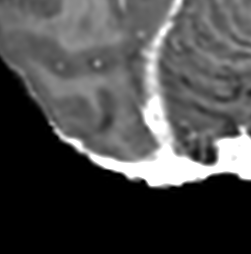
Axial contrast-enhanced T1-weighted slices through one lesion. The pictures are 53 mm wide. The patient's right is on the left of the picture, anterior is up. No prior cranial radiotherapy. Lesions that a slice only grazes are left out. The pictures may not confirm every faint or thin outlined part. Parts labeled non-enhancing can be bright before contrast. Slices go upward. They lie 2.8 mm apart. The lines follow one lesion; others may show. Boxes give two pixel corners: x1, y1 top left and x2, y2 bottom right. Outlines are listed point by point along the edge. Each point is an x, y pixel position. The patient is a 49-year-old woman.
Slice 1: the lesion has no outline here.
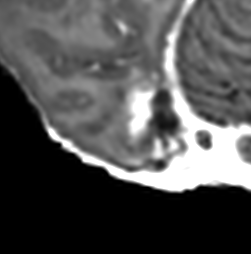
Slice 2: 11 mm long and up to 3 mm thick, outline 130,89 151,89 153,93 151,99 141,100 136,109 139,131 134,139 129,137 126,104.
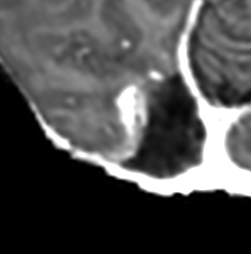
Slice 3: 14 mm long and up to 4 mm thick, outline 151,72 160,72 163,78 147,83 130,104 136,120 128,129 122,128 119,113 112,107 113,99 129,83 144,82.
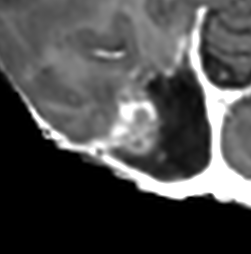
Slice 4: 8 × 4 mm, box x1=112 y1=89 x2=131 y2=126.
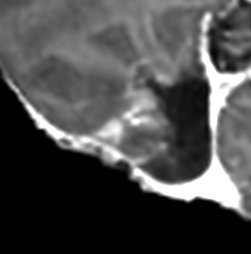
Slice 5: 16 × 9 mm in three parts, parts at box x1=112 y1=99 x2=139 y2=123 and outline 142,57 151,59 156,69 166,73 171,81 157,82 142,66 136,75 136,87 132,95 128,96 126,90 129,85 129,67 and box x1=144 y1=92 x2=156 y2=108.
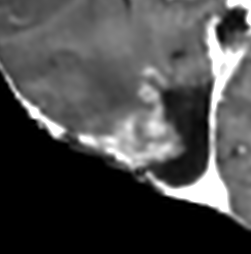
Slice 6: 20 × 13 mm, box x1=114 y1=65 x2=176 y2=159.
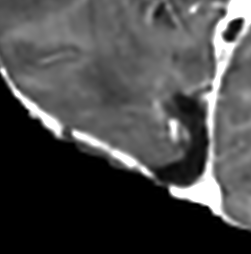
Slice 7: 13 × 4 mm in two parts, parts at outline 160,97 163,100 163,113 172,116 179,124 177,139 170,136 165,125 152,113 152,101 and box x1=155 y1=79 x2=163 y2=89.
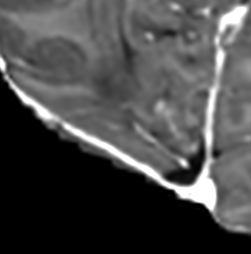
Slice 8: 10 mm long and up to 3 mm thick, outline 157,99 161,99 165,105 172,107 173,120 180,130 185,133 186,136 184,139 180,139 169,128 164,117 156,114 155,103.
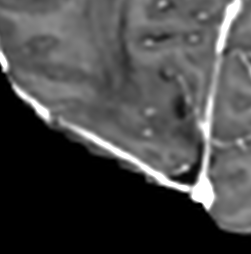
Slice 9: the lesion has no outline here.
Findings: The images show enhancing tissue at the cavity margin in the right cerebral hemisphere. It extends over 20 mm in the axial plane and 20 mm in height; volume 0.73 mL.